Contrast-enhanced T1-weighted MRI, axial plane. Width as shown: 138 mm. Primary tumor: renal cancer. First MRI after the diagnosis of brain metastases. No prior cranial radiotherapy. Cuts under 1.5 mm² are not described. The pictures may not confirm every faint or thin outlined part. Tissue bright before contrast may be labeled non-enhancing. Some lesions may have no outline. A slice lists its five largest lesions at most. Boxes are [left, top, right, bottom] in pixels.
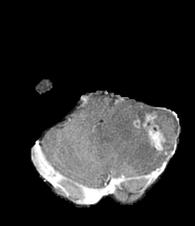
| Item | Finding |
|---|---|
| Cavity | in the left cerebellar hemisphere, 30 × 18 mm; box [141, 118, 168, 159] |
| Lesion 1 | enhancement along the surgical cavity in the left cerebellar hemisphere, 19 × 8 mm in two parts; parts at box [133, 118, 141, 129] and box [146, 111, 157, 121] |